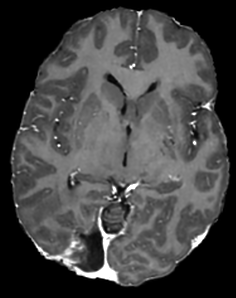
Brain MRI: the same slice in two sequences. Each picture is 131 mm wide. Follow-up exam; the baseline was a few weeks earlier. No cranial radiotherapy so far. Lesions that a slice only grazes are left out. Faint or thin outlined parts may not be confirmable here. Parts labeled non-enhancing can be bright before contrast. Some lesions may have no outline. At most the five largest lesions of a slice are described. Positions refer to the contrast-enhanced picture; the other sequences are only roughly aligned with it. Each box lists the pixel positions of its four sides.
Contrast-enhanced T1-weighted image.
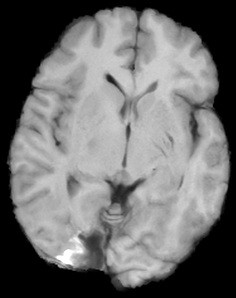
Unenhanced T1-weighted image.
A resection cavity of 29 × 27 mm lies near the tentorium on the right. Position: box left=56, top=228, right=105, bottom=275. Enhancement along the surgical cavity in the right cerebral hemisphere measures 13 × 4 mm in two parts. Location in the picture: parts at box left=67, top=242, right=74, bottom=249 and box left=72, top=227, right=77, bottom=235.